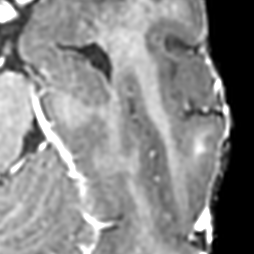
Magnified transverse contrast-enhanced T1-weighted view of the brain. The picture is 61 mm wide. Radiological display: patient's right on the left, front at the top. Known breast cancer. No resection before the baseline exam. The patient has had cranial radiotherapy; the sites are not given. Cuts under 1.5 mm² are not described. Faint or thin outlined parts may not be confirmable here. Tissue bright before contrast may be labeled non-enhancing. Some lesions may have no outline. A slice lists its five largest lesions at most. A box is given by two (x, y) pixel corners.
{"lesion 1": "enhancing nodule in the left temporal lobe, 3 mm; box (194, 142)-(205, 153)"}